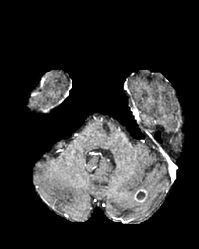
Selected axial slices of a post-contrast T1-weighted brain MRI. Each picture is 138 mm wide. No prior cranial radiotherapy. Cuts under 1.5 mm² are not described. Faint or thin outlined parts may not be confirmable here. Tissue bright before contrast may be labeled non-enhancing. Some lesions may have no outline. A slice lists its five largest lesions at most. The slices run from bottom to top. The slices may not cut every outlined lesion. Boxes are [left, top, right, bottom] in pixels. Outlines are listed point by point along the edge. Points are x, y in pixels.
Slice 1: Enhancing lesion in the left cerebellar hemisphere, 12 × 10 mm, box [134, 188, 148, 204].
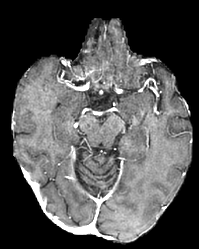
Slice 2: No metastasis recorded here.
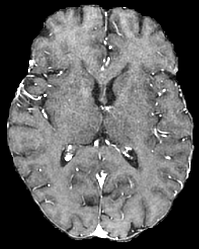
Slice 3: No metastasis recorded here.
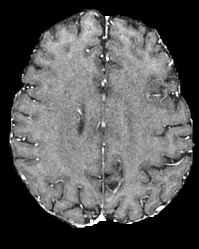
Slice 4: No metastasis is outlined at this level.
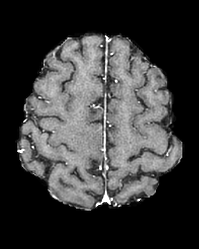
Slice 5: No metastasis is outlined at this level.
- One metastasis of 12 × 10 mm (0.49 mL) lies in the left cerebellar hemisphere.